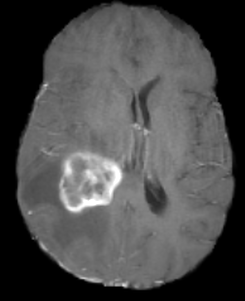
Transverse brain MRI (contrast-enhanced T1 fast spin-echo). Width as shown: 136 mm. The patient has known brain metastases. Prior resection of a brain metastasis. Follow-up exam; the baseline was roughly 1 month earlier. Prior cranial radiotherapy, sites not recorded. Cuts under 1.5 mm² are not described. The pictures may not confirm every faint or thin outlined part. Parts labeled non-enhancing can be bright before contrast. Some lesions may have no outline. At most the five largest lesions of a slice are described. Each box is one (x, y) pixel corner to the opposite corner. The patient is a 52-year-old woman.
A centrally non-enhancing metastasis in the right cerebral hemisphere measures 36 × 32 mm. It is partly non-enhancing. In the picture: box (60, 155) to (120, 210).